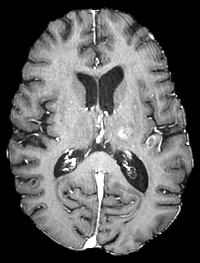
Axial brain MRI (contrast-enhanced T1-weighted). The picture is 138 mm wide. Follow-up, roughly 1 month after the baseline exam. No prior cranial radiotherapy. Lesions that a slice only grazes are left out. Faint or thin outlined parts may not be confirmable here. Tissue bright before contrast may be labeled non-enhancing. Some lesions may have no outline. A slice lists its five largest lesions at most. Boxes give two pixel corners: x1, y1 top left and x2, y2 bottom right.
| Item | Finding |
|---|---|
| Lesions on this slice | 2 |
| Lesion 1 | enhancing lesion in the left subinsular region, 11 × 9 mm; box x1=118 y1=126 x2=132 y2=139 |
| Lesion 2 | enhancing lesion in the left cerebral hemisphere, 10 × 8 mm, non-enhancing center; box x1=146 y1=135 x2=158 y2=148 |